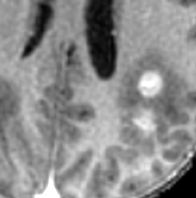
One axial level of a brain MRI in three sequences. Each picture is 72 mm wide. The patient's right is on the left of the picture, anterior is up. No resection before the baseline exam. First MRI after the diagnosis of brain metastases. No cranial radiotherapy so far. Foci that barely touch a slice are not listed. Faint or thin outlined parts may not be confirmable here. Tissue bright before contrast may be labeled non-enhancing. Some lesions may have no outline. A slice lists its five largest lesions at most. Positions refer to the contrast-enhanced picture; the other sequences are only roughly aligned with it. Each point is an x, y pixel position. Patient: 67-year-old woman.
Post-contrast T1-weighted image.
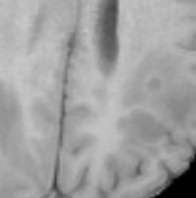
Unenhanced T1-weighted image.
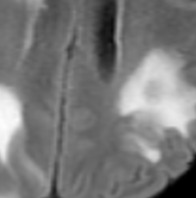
FLAIR image.
A metastasis, 11 × 10 mm, lies in the left parietal lobe. T2/FLAIR-bright signal around it, in keeping with edema, spans 42 × 30 mm. Location in the picture: (145, 121). An enhancing metastasis, 11 × 10 mm, lies in the left frontoparietal region. The bright T2/FLAIR signal around it joins that of the neighboring lesion. Position: (150, 82).